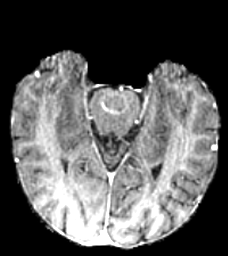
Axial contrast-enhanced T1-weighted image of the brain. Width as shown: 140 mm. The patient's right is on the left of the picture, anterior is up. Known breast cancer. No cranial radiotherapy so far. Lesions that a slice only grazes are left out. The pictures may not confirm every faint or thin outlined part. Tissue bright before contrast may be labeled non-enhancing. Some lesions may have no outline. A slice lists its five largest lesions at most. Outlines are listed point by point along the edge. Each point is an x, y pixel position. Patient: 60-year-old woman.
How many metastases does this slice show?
One: 19 × 15 mm in the brainstem.
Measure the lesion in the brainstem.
About 19 × 15 mm.